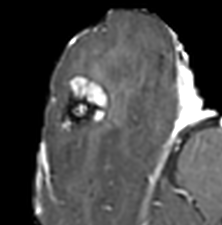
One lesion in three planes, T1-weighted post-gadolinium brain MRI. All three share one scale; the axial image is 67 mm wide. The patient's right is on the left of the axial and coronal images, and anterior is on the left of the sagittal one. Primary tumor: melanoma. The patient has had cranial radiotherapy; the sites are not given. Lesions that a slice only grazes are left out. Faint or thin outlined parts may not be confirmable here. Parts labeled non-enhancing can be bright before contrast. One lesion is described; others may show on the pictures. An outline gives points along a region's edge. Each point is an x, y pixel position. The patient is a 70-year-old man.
Axial: 21 × 16 mm, outline 74,78 95,80 106,93 108,121 94,140 81,138 67,145 62,138 62,116 73,117 73,109 79,103 87,106 86,114 91,108 83,99 66,100 66,84.
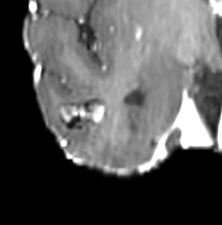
Coronal: 16 × 15 mm, outline 90,99 103,99 107,110 106,134 91,143 87,136 62,133 62,104 87,103.
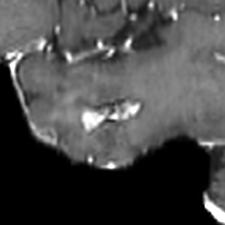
Sagittal: 23 × 16 mm, outline 123,96 140,97 140,121 133,135 124,136 120,143 112,143 110,136 105,136 98,145 79,145 78,127 83,106 95,105 101,110 113,110 117,100.
Findings: There is a metastatic lesion in the right temporal lobe. Overall size: 21 × 16 mm axially, 16 mm craniocaudally; volume 2.0 mL. The part labeled non-enhancing makes up 98% of its volume.